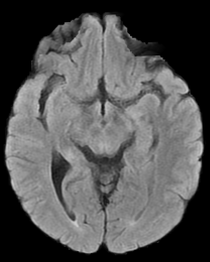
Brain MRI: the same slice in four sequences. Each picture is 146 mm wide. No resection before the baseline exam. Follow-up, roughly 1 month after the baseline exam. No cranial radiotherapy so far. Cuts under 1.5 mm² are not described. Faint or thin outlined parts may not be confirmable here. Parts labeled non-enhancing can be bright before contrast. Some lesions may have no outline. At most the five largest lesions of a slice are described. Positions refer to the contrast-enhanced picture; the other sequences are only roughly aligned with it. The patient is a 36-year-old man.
T2 FLAIR image.
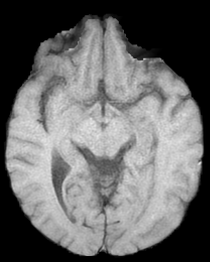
Unenhanced T1-weighted image.
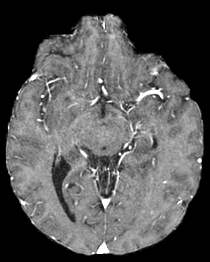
Post-contrast T1-weighted image.
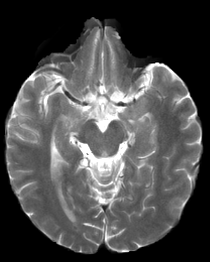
T2-weighted image.
- Two metastases lie at this level.
- A metastatic lesion in the left temporo-occipital region measures 6 × 2 mm in two parts. No surrounding edema is seen on this slice.
- There is a metastasis in the left temporal lobe, measuring 4 mm. There is no edema around it at this level.